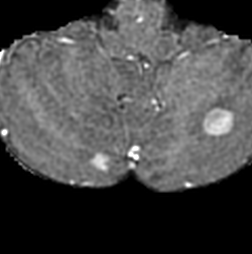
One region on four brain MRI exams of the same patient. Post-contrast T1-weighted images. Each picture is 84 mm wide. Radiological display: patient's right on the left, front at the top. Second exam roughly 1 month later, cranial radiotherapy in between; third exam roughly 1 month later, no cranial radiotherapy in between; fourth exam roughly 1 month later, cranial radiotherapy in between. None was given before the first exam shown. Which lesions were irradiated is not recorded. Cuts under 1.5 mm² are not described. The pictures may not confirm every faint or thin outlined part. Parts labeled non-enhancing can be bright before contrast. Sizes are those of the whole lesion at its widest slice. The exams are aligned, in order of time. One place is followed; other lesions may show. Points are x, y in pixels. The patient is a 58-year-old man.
First exam: 7 × 6 mm, 0.10 mL, (101, 161).
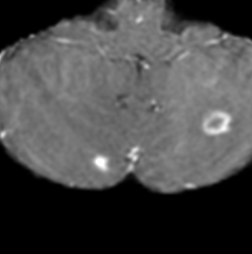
Second exam: 8 × 6 mm, 0.12 mL, (101, 161).
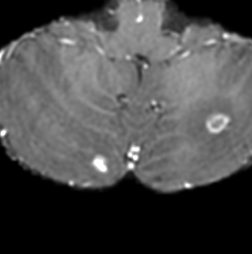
Third exam: 9 × 5 mm, 0.11 mL, (98, 163).
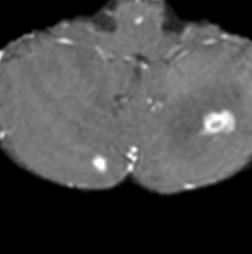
Fourth exam: 7 × 6 mm, 0.10 mL, (100, 161).
A lesion in the right cerebellar hemisphere is followed. On the second exam, it measures 8 mm, previously 7 mm (volume 0.10 to 0.12 mL). On the third exam, it measures about the same, 9 mm. On the fourth exam, it measures 7 mm against 9 mm before (volume 0.11 to 0.10 mL).